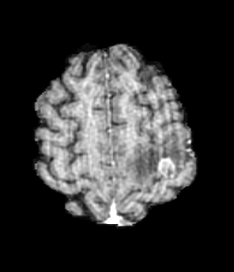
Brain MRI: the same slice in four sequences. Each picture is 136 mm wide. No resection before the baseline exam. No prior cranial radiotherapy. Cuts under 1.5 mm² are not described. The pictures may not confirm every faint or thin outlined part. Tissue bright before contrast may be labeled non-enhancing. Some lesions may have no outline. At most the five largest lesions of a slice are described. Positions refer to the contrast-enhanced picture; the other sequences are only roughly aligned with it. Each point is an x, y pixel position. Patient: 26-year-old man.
T1-weighted post-gadolinium image.
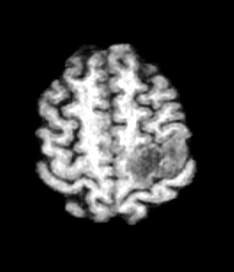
Unenhanced T1-weighted image.
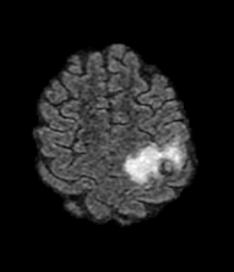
T2 FLAIR image.
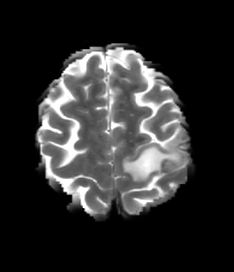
T2-weighted image.
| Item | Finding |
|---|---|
| Lesion 1 | metastasis in the left frontoparietal region, 13 × 11 mm, non-enhancing center, edema 39 × 25 mm; (165, 167) |